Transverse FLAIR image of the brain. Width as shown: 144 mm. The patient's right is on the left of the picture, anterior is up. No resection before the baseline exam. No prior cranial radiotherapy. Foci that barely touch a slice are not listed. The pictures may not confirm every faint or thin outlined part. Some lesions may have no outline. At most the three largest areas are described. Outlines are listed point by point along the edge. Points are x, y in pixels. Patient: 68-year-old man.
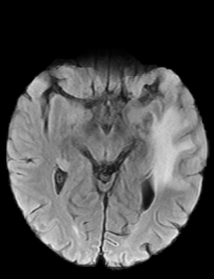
Findings: Edema of 56 × 31 mm is seen at this level, with no outlined lesion in it. Extent of the bright signal: outline (169, 108) (174, 108) (181, 119) (188, 123) (175, 140) (178, 143) (191, 140) (194, 148) (184, 153) (176, 164) (174, 177) (181, 181) (181, 186) (166, 186) (156, 189) (153, 181) (154, 149) (151, 129).